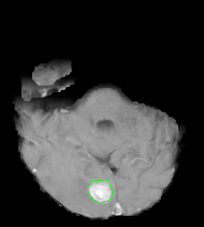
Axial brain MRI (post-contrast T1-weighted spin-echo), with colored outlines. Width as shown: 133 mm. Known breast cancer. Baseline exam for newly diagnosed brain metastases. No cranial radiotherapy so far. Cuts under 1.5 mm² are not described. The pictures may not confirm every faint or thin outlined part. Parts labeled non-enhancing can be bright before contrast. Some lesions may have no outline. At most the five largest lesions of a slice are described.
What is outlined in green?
A metastatic lesion in the right cerebral hemisphere measures 16 × 16 mm.